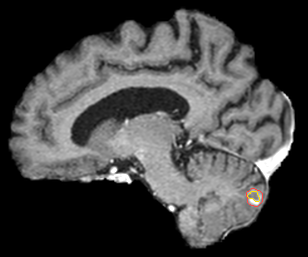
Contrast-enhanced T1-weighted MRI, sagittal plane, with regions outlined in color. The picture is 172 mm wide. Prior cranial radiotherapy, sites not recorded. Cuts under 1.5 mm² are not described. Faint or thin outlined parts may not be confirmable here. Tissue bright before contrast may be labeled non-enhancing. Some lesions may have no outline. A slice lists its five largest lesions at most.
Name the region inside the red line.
There is an enhancing lesion in the right cerebellar hemisphere, measuring 10 × 9 mm. It enhances as a rim around a non-enhancing center.
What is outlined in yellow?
The non-enhancing core, 7 × 5 mm.